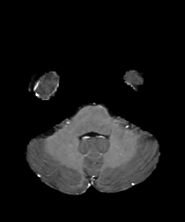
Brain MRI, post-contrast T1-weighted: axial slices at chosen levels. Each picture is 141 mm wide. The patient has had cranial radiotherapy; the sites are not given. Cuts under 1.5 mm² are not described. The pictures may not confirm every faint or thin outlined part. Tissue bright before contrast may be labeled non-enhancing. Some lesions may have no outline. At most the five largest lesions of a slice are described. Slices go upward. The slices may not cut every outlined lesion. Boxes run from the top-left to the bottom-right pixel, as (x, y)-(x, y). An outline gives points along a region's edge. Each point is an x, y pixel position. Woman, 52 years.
Slice 1: No metastasis is outlined at this level.
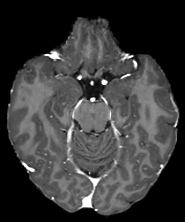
Slice 2: No metastasis recorded here.
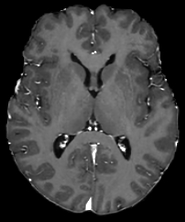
Slice 3: No metastasis recorded here.
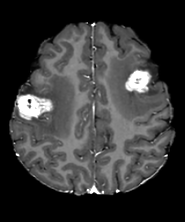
Slice 4: Metastasis in the right frontoparietal region, 30 × 22 mm, (30, 106); enhancing metastasis in the left frontal lobe, 23 × 19 mm, (138, 82).
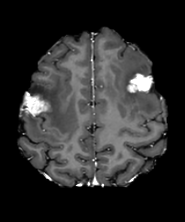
Slice 5: Enhancing lesion in the right frontoparietal region, 23 × 16 mm, (35, 105); enhancing mass in the left frontal lobe, 21 × 16 mm, (140, 83).
- The exam shows two outlined metastases, 9.0 mL in all.
- The largest by volume, 30 × 22 mm, is in the right frontoparietal region.